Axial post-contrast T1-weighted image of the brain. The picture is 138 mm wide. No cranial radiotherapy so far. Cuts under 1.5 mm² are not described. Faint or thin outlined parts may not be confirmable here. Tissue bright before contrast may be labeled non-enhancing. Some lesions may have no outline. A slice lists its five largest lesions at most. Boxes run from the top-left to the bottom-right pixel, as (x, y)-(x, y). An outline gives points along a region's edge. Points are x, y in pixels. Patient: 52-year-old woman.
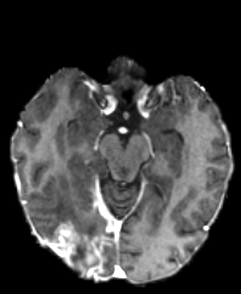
Findings: Postoperative cavity near the tentorium on the right, 15 × 12 mm. Position: parts at box (58, 225)-(82, 245) and box (64, 252)-(73, 262). There is enhancement along the surgical cavity in the right temporo-occipital region, measuring 15 mm long and up to 4 mm thick. In the picture: outline (67, 220) (71, 221) (72, 223) (74, 223) (77, 226) (76, 228) (71, 228) (69, 226) (67, 226) (66, 228) (62, 231) (61, 233) (61, 235) (60, 235) (58, 236) (60, 238) (61, 238) (61, 240) (62, 241) (62, 244) (59, 244) (58, 243) (58, 239) (53, 234) (56, 230) (56, 228) (58, 225) (60, 225) (61, 223) (64, 223).
Impression: Enhancement along the surgical cavity in the right temporo-occipital region.